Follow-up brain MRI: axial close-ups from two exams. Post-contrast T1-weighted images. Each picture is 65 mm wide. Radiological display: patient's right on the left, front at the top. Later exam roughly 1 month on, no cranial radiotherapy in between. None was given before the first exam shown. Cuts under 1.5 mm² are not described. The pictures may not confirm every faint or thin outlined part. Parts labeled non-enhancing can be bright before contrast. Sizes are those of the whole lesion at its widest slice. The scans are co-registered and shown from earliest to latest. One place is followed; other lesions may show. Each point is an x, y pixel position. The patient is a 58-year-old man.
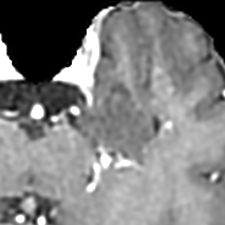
First exam: 4 mm, 0.02 mL, (167, 126).
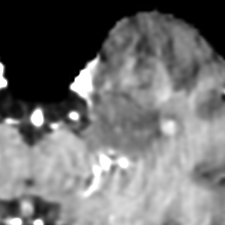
Second exam: 6 × 6 mm, 0.07 mL, (168, 128).
{"lesion": "metastasis in the left temporal lobe", "second exam": "measures 6 mm against 4 mm before (volume 0.02 to 0.07 mL)"}